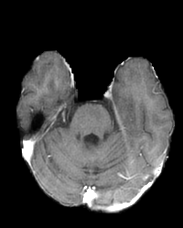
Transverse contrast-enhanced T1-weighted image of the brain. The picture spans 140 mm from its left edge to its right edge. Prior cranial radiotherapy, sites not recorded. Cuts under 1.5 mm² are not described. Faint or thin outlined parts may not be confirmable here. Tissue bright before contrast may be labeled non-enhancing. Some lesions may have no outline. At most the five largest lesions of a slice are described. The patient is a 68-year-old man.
- There is a surgical cavity near the tentorium on the left, 7 × 6 mm on this slice.